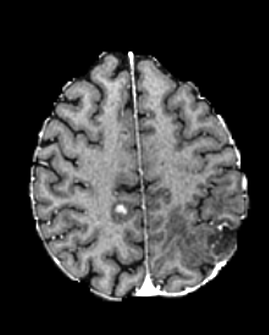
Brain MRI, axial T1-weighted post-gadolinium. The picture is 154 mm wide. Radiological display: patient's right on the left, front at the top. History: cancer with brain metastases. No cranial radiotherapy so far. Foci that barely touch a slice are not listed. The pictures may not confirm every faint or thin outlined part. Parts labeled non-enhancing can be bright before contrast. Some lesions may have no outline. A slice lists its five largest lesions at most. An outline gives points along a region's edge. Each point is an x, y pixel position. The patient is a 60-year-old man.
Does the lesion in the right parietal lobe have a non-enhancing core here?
No non-enhancing core is outlined in it.
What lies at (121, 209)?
There is a metastasis in the right parietal lobe, measuring 9 × 7 mm.
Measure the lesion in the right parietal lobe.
About 9 × 7 mm.